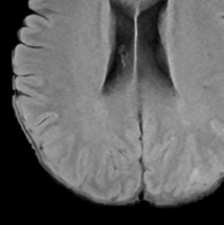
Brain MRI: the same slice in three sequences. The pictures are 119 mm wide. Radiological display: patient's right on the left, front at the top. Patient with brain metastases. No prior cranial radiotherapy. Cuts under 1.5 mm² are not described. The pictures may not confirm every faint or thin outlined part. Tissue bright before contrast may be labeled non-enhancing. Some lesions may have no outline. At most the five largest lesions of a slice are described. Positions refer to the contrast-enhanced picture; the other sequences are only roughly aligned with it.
FLAIR image.
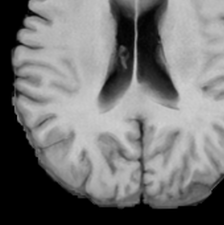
Pre-contrast T1-weighted image.
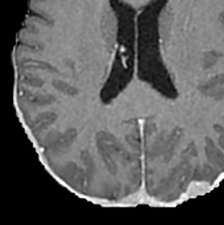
Contrast-enhanced T1-weighted image.
{"lesion 1": "sheet-like enhancing lesion over the right parieto-occipital region, 94 mm long and up to 4 mm thick", "lesion 2": "sheet-like enhancing lesion over the left cerebral hemisphere, 37 mm long and up to 8 mm thick in the part shown, edema 10 × 8 mm beside it"}